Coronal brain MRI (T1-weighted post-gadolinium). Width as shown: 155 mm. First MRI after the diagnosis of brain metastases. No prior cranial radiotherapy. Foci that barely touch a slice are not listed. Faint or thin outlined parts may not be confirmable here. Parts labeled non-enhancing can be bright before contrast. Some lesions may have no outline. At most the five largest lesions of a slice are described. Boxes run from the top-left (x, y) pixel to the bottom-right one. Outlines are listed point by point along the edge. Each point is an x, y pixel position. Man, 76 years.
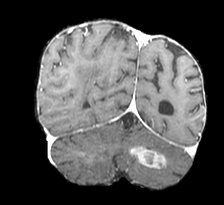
Findings: This slice shows two metastases. A lesion, 2 mm, lies in the right parietal lobe. It barely stands out from the surrounding brain here. In the picture: box (72, 53) to (74, 56). In the left cerebellar hemisphere there is a lesion, 28 × 16 mm. It has a part labeled non-enhancing. In the picture: outline 135,141 151,144 158,151 164,151 166,153 166,168 157,170 141,165 135,158 136,156 129,153.
Impression: Multiple brain metastases.